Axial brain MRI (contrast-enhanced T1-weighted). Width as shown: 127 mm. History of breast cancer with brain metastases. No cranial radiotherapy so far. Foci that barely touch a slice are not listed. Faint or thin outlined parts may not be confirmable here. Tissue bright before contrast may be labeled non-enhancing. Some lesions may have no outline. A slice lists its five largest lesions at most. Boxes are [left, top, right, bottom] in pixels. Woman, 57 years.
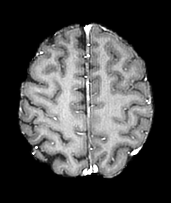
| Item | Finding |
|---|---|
| Lesion 1 | poorly enhancing lesion in the right frontoparietal region, 2 mm; box [75, 124, 77, 127] |
| Lesion 2 | enhancing lesion in the right frontoparietal region, 3 mm; box [79, 125, 82, 129] |